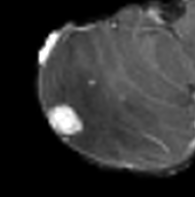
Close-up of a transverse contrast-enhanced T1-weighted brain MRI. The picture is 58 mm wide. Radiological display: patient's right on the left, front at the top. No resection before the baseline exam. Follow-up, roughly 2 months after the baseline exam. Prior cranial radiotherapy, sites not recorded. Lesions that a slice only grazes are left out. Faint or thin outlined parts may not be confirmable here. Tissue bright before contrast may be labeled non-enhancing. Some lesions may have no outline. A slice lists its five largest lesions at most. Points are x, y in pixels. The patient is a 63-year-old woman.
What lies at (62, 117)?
An enhancing metastasis in the right cerebellar hemisphere measures 11 × 9 mm.